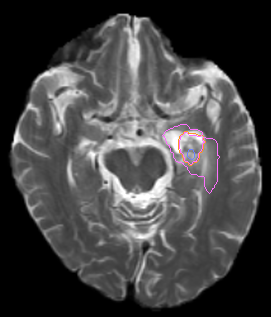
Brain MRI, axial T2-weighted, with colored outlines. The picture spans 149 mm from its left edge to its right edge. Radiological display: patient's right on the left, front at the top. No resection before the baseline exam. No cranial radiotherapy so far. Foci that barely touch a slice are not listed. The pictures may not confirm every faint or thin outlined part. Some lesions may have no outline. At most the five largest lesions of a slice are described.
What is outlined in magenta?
T2-bright signal (edema), covering 4.3 cm² of this slice.
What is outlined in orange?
A metastasis, 19 × 15 mm, lies in the left cerebral hemisphere.
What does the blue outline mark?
The non-enhancing core, 5 × 4 mm.